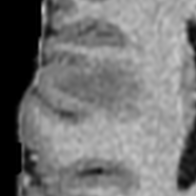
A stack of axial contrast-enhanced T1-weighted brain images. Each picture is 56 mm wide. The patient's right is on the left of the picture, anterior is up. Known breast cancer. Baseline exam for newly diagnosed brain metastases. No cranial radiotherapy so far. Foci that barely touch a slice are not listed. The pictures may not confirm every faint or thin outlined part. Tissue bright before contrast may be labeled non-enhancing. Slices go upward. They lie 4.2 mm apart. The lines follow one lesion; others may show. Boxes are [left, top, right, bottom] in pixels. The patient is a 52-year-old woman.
Slice 1: the lesion has no outline here.
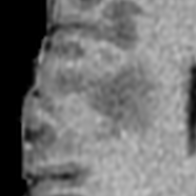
Slice 2: 15 × 11 mm, faint, box [56, 93, 103, 135].
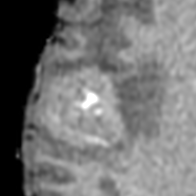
Slice 3: 26 × 24 mm, box [41, 66, 123, 148].
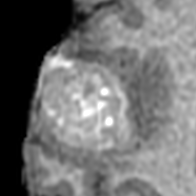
Slice 4: 33 × 25 mm, box [37, 54, 133, 153].
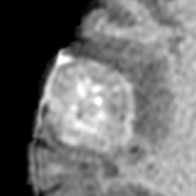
Slice 5: 32 × 26 mm, box [41, 53, 135, 155].
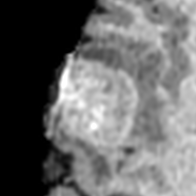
Slice 6: 28 × 25 mm, box [53, 58, 138, 148].
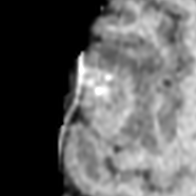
Slice 7: 21 × 17 mm, box [76, 64, 135, 132].
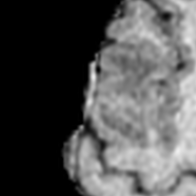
Slice 8: the lesion has no outline here.
Findings: There is an enhancing mass in the right frontoparietal region. It measures 33 × 25 mm in the axial plane and 26 mm in total height, with a volume of 10 mL.